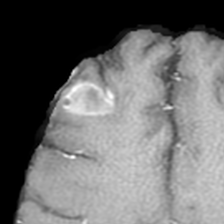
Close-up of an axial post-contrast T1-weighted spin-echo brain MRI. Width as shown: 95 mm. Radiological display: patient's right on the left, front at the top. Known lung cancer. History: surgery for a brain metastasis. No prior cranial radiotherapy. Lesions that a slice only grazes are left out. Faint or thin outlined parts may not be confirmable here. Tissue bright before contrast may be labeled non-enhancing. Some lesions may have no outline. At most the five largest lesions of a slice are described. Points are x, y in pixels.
Findings: There is a surgical cavity in the right frontal lobe, 14 × 9 mm on this slice. Position: (89, 100). Enhancement along the surgical cavity in the right frontal lobe measures 22 mm long and up to 6 mm thick. Location in the picture: (105, 97).
Impression: Enhancing tissue at the cavity margin in the right frontal lobe.